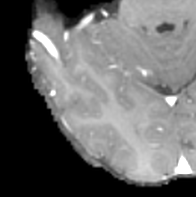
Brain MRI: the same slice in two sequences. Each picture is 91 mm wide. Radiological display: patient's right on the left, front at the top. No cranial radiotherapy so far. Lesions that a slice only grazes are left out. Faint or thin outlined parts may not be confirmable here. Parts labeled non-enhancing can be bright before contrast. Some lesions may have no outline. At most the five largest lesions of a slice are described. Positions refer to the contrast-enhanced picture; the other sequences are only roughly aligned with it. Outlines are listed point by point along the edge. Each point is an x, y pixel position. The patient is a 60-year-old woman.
Contrast-enhanced T1-weighted image.
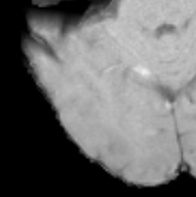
Unenhanced T1-weighted image.
Near the tentorium on the right there is a metastasis, 10 × 5 mm. It has a part labeled non-enhancing. Location in the picture: outline (133, 65) (142, 65) (144, 68) (150, 69) (152, 74) (150, 76) (144, 76) (135, 73) (133, 72).